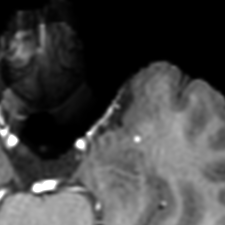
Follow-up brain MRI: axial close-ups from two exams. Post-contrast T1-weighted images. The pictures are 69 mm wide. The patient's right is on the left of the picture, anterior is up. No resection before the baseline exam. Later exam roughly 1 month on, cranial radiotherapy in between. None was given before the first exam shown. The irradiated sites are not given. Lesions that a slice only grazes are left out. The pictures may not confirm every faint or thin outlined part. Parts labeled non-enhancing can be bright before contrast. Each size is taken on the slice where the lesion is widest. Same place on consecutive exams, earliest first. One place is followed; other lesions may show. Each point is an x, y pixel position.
First exam: 4 mm, 0.03 mL, (138, 140).
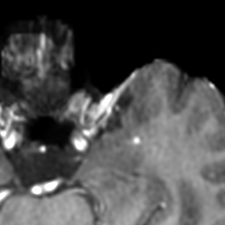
Second exam: 4 mm, 0.03 mL, (136, 141).
{"lesion": "metastasis in the left temporal lobe", "second exam": "measures 4 mm, previously 4 mm (volume 0.03 to 0.03 mL)"}